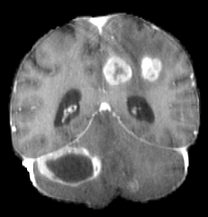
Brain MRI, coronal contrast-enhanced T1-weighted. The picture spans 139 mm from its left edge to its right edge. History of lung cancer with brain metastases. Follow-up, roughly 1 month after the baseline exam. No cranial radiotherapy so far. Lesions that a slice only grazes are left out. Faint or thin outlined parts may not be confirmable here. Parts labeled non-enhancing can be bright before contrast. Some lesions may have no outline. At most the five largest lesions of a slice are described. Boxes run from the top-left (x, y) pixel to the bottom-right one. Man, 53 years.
{"lesions on this slice": 3, "lesion 1": "ring-enhancing metastasis in the right posterior fossa, 45 × 28 mm, rim-enhancing; box (36, 145) to (102, 187)", "lesion 2": "metastasis in the left frontoparietal region, 22 × 20 mm, non-enhancing center; box (103, 55) to (133, 87)", "lesion 3": "metastasis in the left frontoparietal region, 19 × 17 mm; box (140, 55) to (163, 82)"}